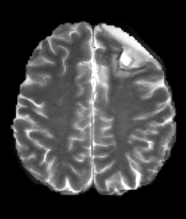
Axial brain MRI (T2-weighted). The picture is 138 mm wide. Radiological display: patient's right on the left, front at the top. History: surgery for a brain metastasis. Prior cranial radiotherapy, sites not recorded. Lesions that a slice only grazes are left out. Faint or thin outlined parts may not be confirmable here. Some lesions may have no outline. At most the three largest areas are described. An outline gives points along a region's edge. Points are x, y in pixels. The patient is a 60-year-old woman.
Findings: The surgical cavity in the left frontal lobe is bordered by 25 × 18 mm of bright signal, edema or treatment change. Extent of the bright signal: outline 114,52 117,52 118,54 117,58 121,66 129,67 131,70 140,71 126,79 114,78 113,70 111,69 111,54 113,54.
Impression: Perilesional edema.